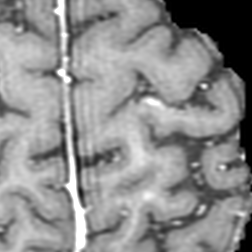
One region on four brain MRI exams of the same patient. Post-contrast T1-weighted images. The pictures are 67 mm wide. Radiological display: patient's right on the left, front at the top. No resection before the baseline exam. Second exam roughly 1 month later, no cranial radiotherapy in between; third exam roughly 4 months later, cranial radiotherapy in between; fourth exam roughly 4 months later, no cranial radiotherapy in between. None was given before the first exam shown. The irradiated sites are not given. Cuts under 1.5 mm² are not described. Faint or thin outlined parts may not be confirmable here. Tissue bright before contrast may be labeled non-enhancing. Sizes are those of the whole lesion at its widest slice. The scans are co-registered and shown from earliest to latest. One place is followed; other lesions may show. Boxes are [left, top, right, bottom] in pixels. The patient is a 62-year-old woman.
First exam: 5 × 3 mm, 0.03 mL, box [138, 190, 154, 206].
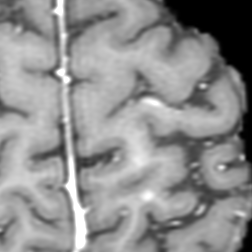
Second exam: 5 mm, 0.04 mL, box [139, 189, 154, 205].
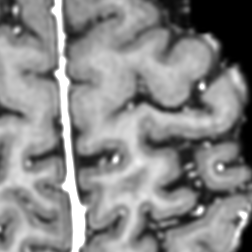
Third exam: no lesion outlined at this place.
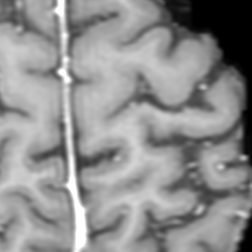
Fourth exam: no lesion outlined at this place.
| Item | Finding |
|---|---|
| Lesion | metastasis in the left parietal lobe |
| Second exam | shows no clear change in size (5 mm, previously 5 mm) |
| Third exam | is no longer outlined (previously 5 mm) |
| Fourth exam | still has no outline |